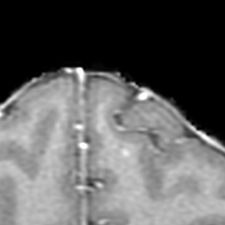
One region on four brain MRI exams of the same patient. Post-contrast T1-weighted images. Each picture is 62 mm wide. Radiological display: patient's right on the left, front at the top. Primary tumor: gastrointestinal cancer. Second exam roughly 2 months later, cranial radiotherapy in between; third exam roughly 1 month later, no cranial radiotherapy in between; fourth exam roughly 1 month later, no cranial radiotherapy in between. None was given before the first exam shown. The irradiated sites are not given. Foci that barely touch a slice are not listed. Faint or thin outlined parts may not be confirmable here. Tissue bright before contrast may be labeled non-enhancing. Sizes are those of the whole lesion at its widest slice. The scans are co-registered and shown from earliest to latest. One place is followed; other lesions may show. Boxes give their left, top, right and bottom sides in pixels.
First exam: 4 mm, 0.01 mL, faint, box left=119, top=148, right=131, bottom=158.
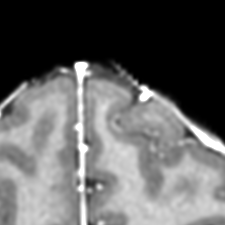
Second exam: no lesion outlined at this place.
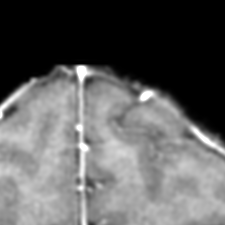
Third exam: no lesion outlined at this place.
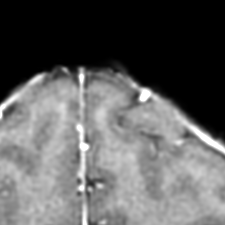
Fourth exam: no lesion outlined at this place.
{"lesion": "metastasis in the left frontal lobe", "second exam": "is not outlined any more (4 mm before)", "third exam": "still has no outline", "fourth exam": "still has no outline"}